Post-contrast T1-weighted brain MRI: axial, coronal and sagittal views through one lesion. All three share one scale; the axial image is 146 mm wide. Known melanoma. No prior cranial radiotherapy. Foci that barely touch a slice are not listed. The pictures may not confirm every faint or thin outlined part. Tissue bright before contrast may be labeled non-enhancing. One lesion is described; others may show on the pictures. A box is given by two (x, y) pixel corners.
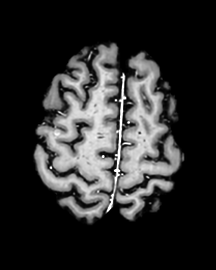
Axial: 6 × 5 mm, box (54, 128)-(60, 136).
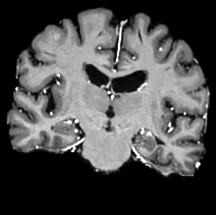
Coronal: 6 × 5 mm, box (54, 33)-(60, 40).
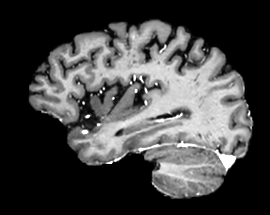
Sagittal: 5 × 5 mm, box (129, 33)-(136, 40).
There is an enhancing nodule in the right frontal lobe. It measures 6 × 5 mm in the axial plane and 5 mm in total height, with a volume of 0.05 mL.